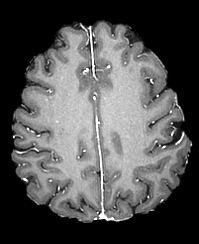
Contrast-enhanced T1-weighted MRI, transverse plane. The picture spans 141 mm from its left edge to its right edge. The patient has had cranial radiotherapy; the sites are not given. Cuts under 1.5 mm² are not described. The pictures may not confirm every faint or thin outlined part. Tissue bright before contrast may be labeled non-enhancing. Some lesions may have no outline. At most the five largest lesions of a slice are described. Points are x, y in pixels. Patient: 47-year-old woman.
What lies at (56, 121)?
In the right frontal lobe there is an enhancing metastasis, 2 mm.